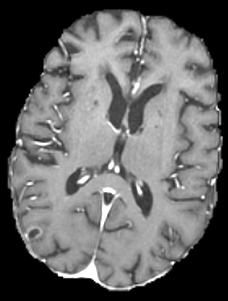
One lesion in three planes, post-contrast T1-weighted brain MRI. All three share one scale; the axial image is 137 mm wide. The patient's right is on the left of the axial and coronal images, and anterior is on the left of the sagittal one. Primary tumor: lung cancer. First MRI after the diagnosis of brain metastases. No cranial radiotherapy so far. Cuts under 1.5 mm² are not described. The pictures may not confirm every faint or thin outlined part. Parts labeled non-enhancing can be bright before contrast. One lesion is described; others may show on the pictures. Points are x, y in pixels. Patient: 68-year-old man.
Axial: 11 × 8 mm, faint, (34, 232).
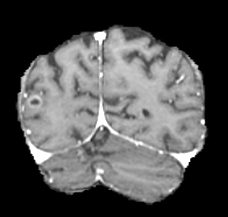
Coronal: 10 × 10 mm, (35, 100).
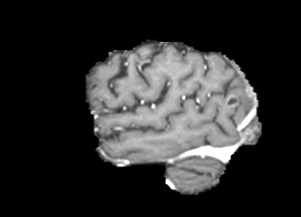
Sagittal: 10 × 9 mm, faint, (231, 101).
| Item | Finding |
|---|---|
| Lesion | enhancing nodule in the right parieto-occipital region |
| Size | 11 × 8 mm axial, 8 mm high, 0.37 mL |
| Non-enhancing core | 25% |